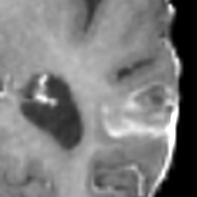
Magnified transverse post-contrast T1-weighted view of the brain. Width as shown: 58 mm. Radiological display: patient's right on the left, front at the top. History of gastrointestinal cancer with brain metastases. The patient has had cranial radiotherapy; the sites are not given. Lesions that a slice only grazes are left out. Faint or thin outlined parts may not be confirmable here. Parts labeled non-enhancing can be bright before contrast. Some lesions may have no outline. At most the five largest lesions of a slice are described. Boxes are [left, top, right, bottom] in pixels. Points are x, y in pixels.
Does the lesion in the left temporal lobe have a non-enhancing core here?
No non-enhancing core is outlined in it.
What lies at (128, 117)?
Enhancement along the surgical cavity in the left temporal lobe measures 24 × 18 mm.